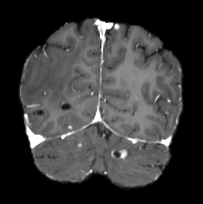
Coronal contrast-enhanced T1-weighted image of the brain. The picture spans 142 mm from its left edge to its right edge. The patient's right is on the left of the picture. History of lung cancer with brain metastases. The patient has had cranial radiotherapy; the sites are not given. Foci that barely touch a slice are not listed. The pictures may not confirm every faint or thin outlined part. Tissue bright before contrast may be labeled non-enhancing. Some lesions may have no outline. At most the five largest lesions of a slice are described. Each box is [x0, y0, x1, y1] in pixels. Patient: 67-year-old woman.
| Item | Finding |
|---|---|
| Outlined lesions | 3 |
| Lesion 1 | enhancing nodule in the right cerebellar hemisphere, 5 mm; box [77, 142, 83, 149] |
| Lesion 2 | enhancing metastasis in the left cerebellar hemisphere, 13 × 9 mm, rim-enhancing; box [110, 148, 128, 159] |
| Lesion 3 | enhancing metastasis in the left parietal lobe, 5 × 4 mm; box [114, 23, 120, 30] |